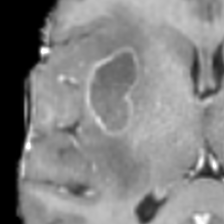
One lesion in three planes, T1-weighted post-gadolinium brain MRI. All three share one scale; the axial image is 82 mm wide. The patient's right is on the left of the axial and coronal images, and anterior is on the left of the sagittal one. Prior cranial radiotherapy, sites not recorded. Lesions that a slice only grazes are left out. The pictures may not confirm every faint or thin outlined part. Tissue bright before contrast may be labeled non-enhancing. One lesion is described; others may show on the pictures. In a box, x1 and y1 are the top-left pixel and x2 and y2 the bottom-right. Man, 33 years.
Axial: 34 × 22 mm, faint, box x1=85 y1=45 x2=141 y2=137.
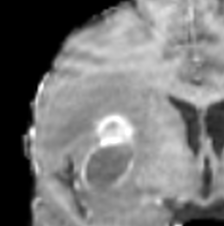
Coronal: 32 × 22 mm, box x1=79 y1=114 x2=139 y2=192.
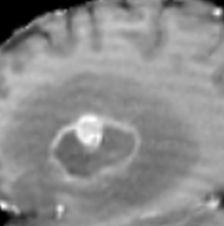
Sagittal: 36 × 28 mm, box x1=47 y1=114 x2=141 y2=190.
The images show a ring-enhancing metastasis in the right cerebral hemisphere. It measures 34 × 22 mm in the axial plane and 29 mm in total height, with a volume of 9.9 mL. The non-enhancing core makes up 44% of its volume.